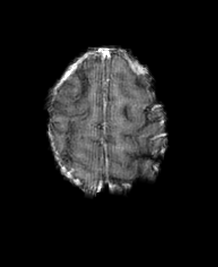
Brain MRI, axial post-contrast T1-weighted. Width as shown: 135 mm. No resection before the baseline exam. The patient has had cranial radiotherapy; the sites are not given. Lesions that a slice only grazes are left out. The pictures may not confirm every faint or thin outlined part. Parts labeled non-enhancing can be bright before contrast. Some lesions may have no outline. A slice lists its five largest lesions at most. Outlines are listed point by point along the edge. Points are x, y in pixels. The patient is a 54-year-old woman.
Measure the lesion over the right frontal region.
About 31 × 5 mm.
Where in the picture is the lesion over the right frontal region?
Outline 84,53 90,53 90,56 85,59 78,66 78,70 71,74 70,77 67,79 64,84 59,88 54,89 55,85 64,77 64,74 70,66 74,64.
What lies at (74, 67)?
A plaque-like enhancing deposit over the right frontal region measures 31 × 5 mm.